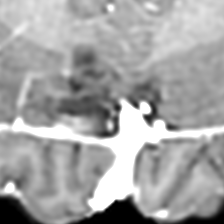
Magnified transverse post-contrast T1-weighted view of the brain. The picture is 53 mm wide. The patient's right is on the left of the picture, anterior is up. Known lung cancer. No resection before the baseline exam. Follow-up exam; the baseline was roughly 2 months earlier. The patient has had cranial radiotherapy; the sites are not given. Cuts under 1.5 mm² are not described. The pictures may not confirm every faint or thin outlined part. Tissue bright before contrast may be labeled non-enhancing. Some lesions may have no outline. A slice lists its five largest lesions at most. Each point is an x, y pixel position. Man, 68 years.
Postoperative cavity in the right cerebellar hemisphere, 18 × 16 mm. Position: (82, 101). Enhancement along the surgical cavity in the right cerebellar hemisphere measures 5 × 3 mm. It is faint on this slice. In the picture: (51, 90). There is enhancement along the surgical cavity in the right cerebellar hemisphere, measuring 3 mm. It is faint on this slice. Location in the picture: (67, 70).